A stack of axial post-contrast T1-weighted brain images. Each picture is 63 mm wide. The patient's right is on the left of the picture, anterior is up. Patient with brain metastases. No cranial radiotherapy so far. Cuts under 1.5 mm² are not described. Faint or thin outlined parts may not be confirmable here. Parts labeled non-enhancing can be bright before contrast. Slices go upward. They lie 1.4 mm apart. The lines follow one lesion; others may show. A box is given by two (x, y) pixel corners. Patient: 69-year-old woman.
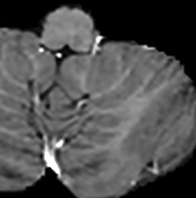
Slice 1: the lesion has no outline here.
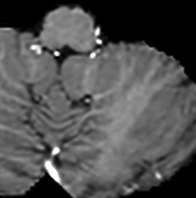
Slice 2: 2 mm, faint, box (104, 53)-(108, 58).
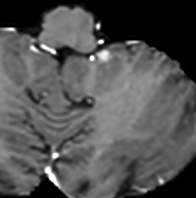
Slice 3: 6 × 5 mm, box (95, 49)-(113, 63).
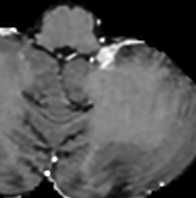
Slice 4: 8 × 7 mm, box (95, 46)-(116, 69).
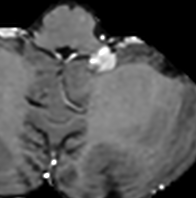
Slice 5: 9 × 8 mm, box (91, 45)-(115, 71).
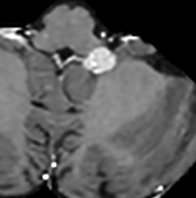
Slice 6: 12 × 10 mm, box (81, 47)-(117, 76).
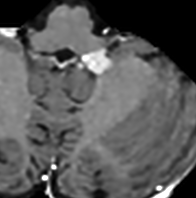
Slice 7: 11 × 10 mm, box (80, 47)-(113, 76).
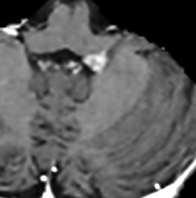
Slice 8: 8 × 8 mm, box (84, 49)-(108, 75).
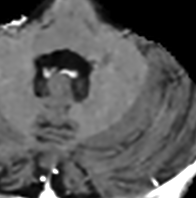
Slice 9: the lesion has no outline here.
Findings: The images show an enhancing metastasis in the left posterior fossa. Overall size: 12 × 10 mm axially, 10 mm craniocaudally; volume 0.39 mL.